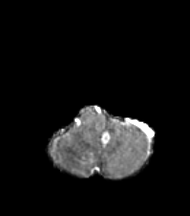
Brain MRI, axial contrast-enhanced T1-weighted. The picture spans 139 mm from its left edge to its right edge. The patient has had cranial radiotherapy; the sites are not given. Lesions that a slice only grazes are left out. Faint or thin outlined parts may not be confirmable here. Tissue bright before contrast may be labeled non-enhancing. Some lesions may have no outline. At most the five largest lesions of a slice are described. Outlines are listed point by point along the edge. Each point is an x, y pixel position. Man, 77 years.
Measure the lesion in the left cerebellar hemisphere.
About 12 × 8 mm.
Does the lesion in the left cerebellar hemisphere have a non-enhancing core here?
No non-enhancing core is outlined in it.
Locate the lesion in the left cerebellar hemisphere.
Outline 102,132 108,132 111,136 111,139 109,140 109,142 105,148 102,148 101,144.